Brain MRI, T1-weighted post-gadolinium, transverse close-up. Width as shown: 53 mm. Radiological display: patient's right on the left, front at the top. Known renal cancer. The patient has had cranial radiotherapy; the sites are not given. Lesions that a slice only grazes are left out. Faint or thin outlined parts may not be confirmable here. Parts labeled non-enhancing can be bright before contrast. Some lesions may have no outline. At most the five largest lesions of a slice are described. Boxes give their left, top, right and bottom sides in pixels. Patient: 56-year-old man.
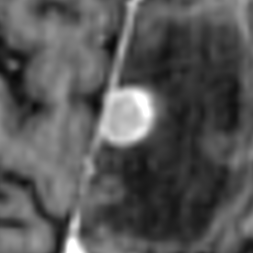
A metastatic lesion, 15 × 12 mm, lies in the left frontal lobe. In the picture: box left=100, top=86, right=161, bottom=147.